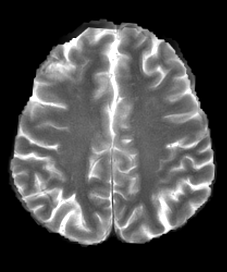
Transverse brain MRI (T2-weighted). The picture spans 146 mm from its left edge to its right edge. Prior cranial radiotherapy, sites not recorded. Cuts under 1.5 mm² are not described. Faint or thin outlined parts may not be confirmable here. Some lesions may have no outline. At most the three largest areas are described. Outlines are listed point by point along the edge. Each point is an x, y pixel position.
Bright signal of 20 × 12 mm, edema or treatment change, lies around the site of surgery in the right frontal lobe. Extent of the bright signal: outline (71, 64) (74, 67) (72, 75) (64, 81) (49, 80) (44, 76) (47, 66) (51, 71) (53, 71) (62, 70).